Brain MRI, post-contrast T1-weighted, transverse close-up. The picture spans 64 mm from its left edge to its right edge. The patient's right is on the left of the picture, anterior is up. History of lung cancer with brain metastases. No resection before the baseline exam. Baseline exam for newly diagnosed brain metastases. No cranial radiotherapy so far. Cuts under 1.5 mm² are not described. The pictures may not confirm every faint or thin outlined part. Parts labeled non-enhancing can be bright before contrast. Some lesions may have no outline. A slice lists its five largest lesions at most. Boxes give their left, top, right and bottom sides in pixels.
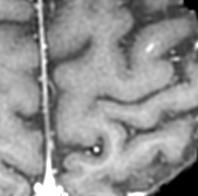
In the left frontal lobe there is an enhancing metastasis, 4 mm. Location in the picture: box left=145, top=41, right=155, bottom=53.